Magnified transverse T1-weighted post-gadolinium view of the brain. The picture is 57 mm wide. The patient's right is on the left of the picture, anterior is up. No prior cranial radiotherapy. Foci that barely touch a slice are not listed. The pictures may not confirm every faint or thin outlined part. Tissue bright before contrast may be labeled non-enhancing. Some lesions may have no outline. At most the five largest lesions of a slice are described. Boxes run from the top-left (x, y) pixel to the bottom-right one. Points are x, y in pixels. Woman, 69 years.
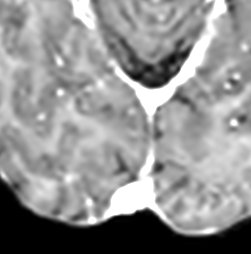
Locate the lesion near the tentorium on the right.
Box (64, 175) to (73, 184).
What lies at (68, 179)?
A metastasis near the tentorium on the right measures 2 mm.
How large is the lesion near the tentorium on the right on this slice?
About 2 mm.